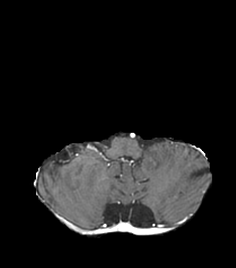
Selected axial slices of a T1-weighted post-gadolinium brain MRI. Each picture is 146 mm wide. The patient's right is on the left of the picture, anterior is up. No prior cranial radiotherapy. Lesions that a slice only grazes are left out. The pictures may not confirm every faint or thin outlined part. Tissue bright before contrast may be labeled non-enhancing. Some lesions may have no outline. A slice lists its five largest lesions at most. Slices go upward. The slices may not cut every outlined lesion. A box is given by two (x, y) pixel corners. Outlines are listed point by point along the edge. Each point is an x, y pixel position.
Slice 1: No metastasis is outlined at this level.
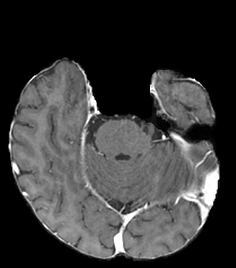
Slice 2: No metastasis recorded here.
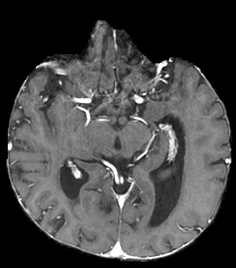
Slice 3: No metastasis is outlined at this level.
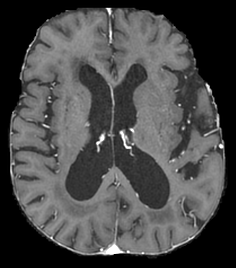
Slice 4: No lesion marked on this slice.
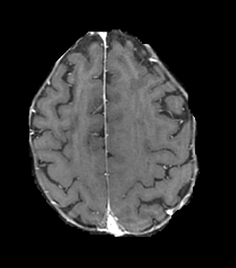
Slice 5: No metastasis recorded here.
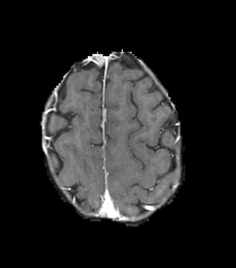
Slice 6: Plaque-like enhancing deposit over the paramedian frontal region, 28 mm from end to end in two parts.
Findings: One metastasis of 28 × 10 mm (1.0 mL) lies over the paramedian frontal region.